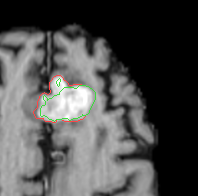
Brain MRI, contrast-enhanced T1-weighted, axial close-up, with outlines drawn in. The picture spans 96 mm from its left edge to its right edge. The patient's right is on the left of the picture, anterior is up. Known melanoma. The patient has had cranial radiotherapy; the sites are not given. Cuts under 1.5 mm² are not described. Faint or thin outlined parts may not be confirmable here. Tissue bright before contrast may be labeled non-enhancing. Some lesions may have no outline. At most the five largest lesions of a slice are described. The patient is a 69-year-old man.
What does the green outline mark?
The part labeled non-enhancing, 29 × 17 mm.
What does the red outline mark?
There is a metastasis in the left frontal lobe, measuring 31 × 24 mm. It has a part labeled non-enhancing.